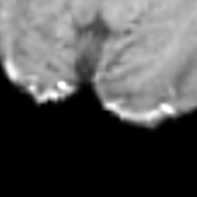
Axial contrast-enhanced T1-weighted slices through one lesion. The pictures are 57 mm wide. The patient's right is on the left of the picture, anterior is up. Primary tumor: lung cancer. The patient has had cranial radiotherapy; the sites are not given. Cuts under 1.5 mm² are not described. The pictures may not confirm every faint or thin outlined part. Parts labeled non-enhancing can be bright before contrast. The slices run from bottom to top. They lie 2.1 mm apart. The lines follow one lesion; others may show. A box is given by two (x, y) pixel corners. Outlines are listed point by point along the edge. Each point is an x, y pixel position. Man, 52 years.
Slice 1: the lesion has no outline here.
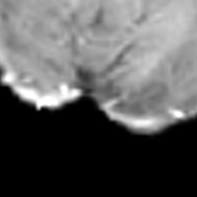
Slice 2: 3 mm, faint, box (120, 89)-(130, 99).
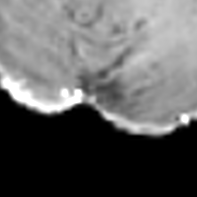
Slice 3: 2 mm, faint, box (128, 89)-(132, 95).
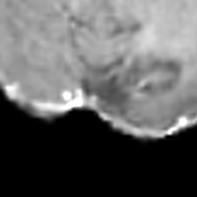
Slice 4: 9 × 5 mm, faint, outline (148, 72) (154, 75) (154, 79) (149, 82) (147, 86) (141, 87) (138, 90) (138, 92) (145, 96) (143, 99) (132, 98) (130, 95) (131, 88) (135, 86) (139, 80) (145, 79).
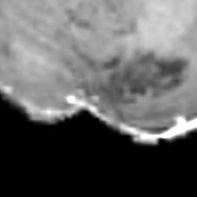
Slice 5: 2 mm, faint, box (145, 89)-(152, 96).
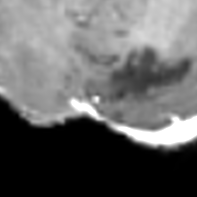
Slice 6: the lesion has no outline here.
{"lesion": "enhancing tissue at the cavity margin in the left cerebellar hemisphere", "size": "9 mm in the axial plane and 9 mm in height, 0.07 mL"}